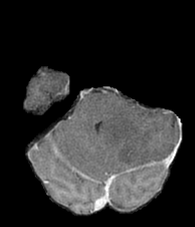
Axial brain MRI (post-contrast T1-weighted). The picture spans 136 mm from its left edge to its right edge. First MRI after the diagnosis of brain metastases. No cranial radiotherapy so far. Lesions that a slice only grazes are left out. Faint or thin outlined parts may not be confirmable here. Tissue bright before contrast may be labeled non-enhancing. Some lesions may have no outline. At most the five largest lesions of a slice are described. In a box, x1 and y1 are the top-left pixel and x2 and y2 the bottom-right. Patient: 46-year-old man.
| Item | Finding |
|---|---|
| Cavity | in the left cerebellar hemisphere, 32 × 13 mm; box x1=141 y1=112 x2=163 y2=155 |